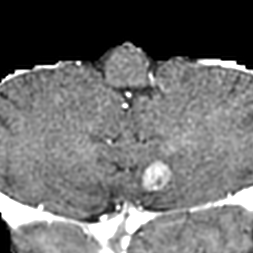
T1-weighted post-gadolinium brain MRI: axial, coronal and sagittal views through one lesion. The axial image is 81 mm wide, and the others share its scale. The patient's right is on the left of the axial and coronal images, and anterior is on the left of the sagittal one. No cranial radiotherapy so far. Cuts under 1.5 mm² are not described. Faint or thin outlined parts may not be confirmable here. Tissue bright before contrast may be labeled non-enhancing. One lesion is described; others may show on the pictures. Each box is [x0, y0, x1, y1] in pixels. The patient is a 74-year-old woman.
Axial: 11 × 10 mm, box [140, 159, 171, 190].
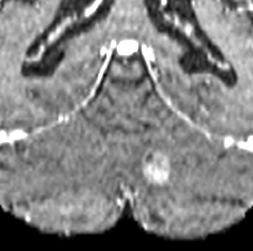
Coronal: 13 × 11 mm, box [140, 148, 171, 186].
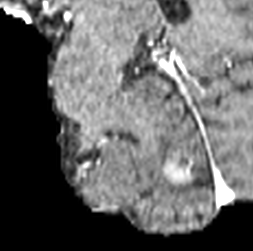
Sagittal: 13 × 11 mm, box [160, 149, 195, 186].
- The images show an enhancing nodule in the left cerebellar hemisphere.
- It measures 11 × 10 mm in the axial plane and 12 mm in total height, with a volume of 0.61 mL.
- The non-enhancing core makes up 9% of its volume.